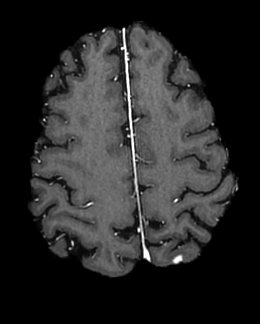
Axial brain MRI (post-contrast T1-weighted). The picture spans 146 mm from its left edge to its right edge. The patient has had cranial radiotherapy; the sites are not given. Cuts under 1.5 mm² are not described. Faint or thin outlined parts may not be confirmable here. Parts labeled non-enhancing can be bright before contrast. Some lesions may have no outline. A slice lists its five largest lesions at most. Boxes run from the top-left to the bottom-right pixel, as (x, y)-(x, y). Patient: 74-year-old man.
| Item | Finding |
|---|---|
| Lesion 1 | enhancing metastasis in the left parietal lobe, 7 × 5 mm; box (172, 254)-(184, 265) |